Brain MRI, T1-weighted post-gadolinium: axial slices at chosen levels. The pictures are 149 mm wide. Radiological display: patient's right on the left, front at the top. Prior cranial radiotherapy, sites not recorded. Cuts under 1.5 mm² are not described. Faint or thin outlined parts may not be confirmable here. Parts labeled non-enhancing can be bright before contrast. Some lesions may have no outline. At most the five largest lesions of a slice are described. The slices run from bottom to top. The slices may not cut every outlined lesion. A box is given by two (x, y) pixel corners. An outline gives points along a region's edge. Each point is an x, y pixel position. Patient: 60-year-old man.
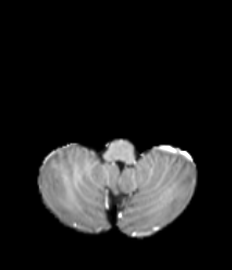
Slice 1: No metastasis is outlined at this level.
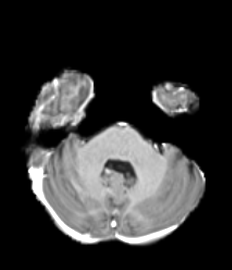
Slice 2: Thin, surface-based enhancing metastasis over the right cerebral hemisphere, 45 mm from end to end in two parts, parts at outline (43, 86) (50, 87) (47, 94) (50, 95) (51, 99) (53, 100) (49, 116) (50, 118) (53, 118) (58, 113) (65, 113) (66, 115) (68, 115) (73, 109) (78, 109) (79, 106) (83, 105) (84, 116) (81, 121) (78, 124) (41, 123) (40, 125) (42, 126) (38, 130) (33, 127) (29, 127) (29, 117) (32, 111) (35, 109) (37, 97) (39, 96) and outline (29, 146) (33, 146) (34, 149) (29, 149).
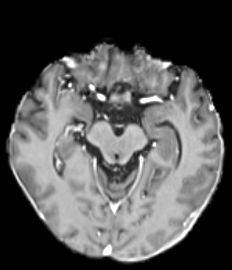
Slice 3: Thin, surface-based enhancing metastasis over the right cerebral hemisphere, 64 mm from end to end in two parts, parts at outline (10, 133) (13, 134) (13, 138) (12, 138) (11, 140) (8, 141) (8, 138) (10, 136) and outline (11, 167) (15, 168) (19, 178) (22, 181) (22, 183) (25, 185) (26, 189) (28, 190) (32, 197) (35, 199) (36, 204) (38, 206) (37, 209) (39, 210) (40, 213) (42, 213) (46, 217) (48, 225) (37, 214) (37, 212) (35, 210) (35, 208) (33, 207) (31, 201) (25, 195) (21, 188) (21, 186) (15, 179) (13, 171) (11, 170); thin, surface-based enhancing metastasis over the left cerebral hemisphere, 114 mm long and up to 6 mm thick, (191, 219).
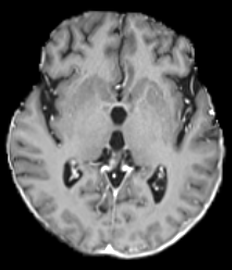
Slice 4: Plaque-like enhancing deposit over the right cerebral hemisphere, 107 mm from end to end in two parts, parts at (21, 189) and outline (75, 246) (89, 247) (90, 249) (100, 250) (101, 253) (96, 255) (85, 254) (79, 252) (78, 250) (73, 249); thin, surface-based enhancing metastasis over the left cerebral hemisphere, 104 mm from end to end in two parts, parts at outline (123, 254) (147, 254) (145, 257) (138, 258) (122, 258) and (185, 227).
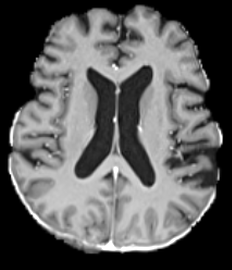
Slice 5: Thin, surface-based enhancing metastasis over the right cerebral hemisphere, 84 mm long and up to 6 mm thick, outline (11, 156) (11, 168) (15, 182) (21, 189) (22, 197) (25, 199) (26, 204) (35, 211) (41, 220) (56, 231) (75, 236) (85, 243) (94, 244) (98, 249) (97, 254) (87, 254) (81, 249) (70, 246) (62, 239) (57, 239) (33, 218) (18, 197) (13, 182) (11, 181) (11, 175) (7, 169) (7, 160); plaque-like enhancing deposit over the right frontoparietal region, 24 mm long and up to 3 mm thick, outline (19, 109) (21, 109) (18, 112) (19, 112) (18, 118) (17, 120) (15, 121) (15, 128) (14, 129) (14, 135) (13, 136) (13, 146) (11, 146) (10, 144) (10, 132) (11, 131) (11, 127) (13, 126) (13, 120) (14, 119) (15, 112) (16, 112); plaque-like enhancing deposit over the left cerebral hemisphere, 66 mm long and up to 4 mm thick, outline (211, 198) (214, 199) (210, 205) (209, 210) (202, 216) (200, 221) (193, 226) (192, 230) (187, 235) (183, 236) (173, 244) (163, 247) (162, 249) (131, 250) (127, 252) (132, 246) (154, 246) (156, 244) (169, 241) (198, 218) (199, 214) (202, 212); plaque-like enhancing deposit over the left frontoparietal region, 14 mm long and up to 4 mm thick, outline (217, 123) (220, 124) (220, 129) (222, 133) (222, 144) (220, 144) (220, 139) (217, 136) (217, 131) (216, 130) (216, 124).
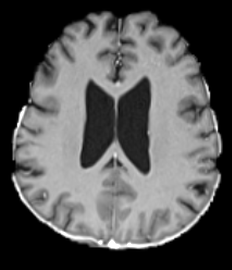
Slice 6: Plaque-like enhancing deposit over the right cerebral hemisphere, 71 mm long and up to 5 mm thick, outline (13, 174) (15, 178) (21, 185) (25, 197) (35, 207) (35, 209) (39, 211) (41, 216) (45, 217) (61, 231) (70, 235) (90, 236) (91, 238) (96, 239) (98, 246) (90, 247) (88, 244) (74, 242) (71, 239) (65, 238) (60, 233) (55, 232) (44, 222) (37, 220) (32, 212) (22, 202) (21, 198) (15, 190); sheet-like enhancing lesion over the right frontoparietal region, 37 mm long and up to 5 mm thick, outline (28, 104) (28, 108) (26, 109) (24, 117) (24, 122) (22, 123) (21, 132) (17, 139) (17, 152) (15, 154) (15, 160) (13, 160) (14, 129) (17, 126) (18, 114) (22, 108); sheet-like enhancing lesion over the left cerebral hemisphere, 73 mm from end to end in two parts, parts at outline (210, 203) (209, 209) (199, 219) (199, 221) (193, 227) (189, 229) (187, 232) (183, 233) (181, 236) (179, 236) (165, 244) (161, 244) (160, 246) (145, 247) (144, 249) (135, 249) (134, 246) (144, 246) (146, 244) (153, 244) (159, 242) (163, 239) (166, 239) (170, 236) (175, 235) (182, 228) (186, 227) (198, 215) (200, 211) (204, 209) and outline (218, 173) (221, 174) (220, 185) (218, 186) (216, 192) (214, 193) (213, 200) (210, 202) (210, 195) (213, 190) (214, 184) (216, 183) (216, 178); plaque-like enhancing deposit over the left frontoparietal region, 30 mm long and up to 4 mm thick, outline (211, 111) (214, 111) (214, 114) (217, 116) (218, 132) (221, 135) (222, 141) (222, 151) (218, 157) (216, 143) (217, 132) (214, 129) (213, 114).
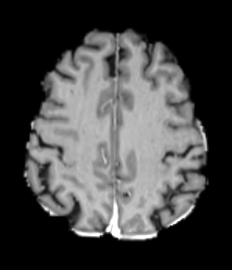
Slice 7: Thin, surface-based enhancing metastasis over the right frontoparietal region, 5 mm, box (26, 141)-(29, 148); thin, surface-based enhancing metastasis over the right cerebral hemisphere, 42 mm from end to end in two parts, parts at outline (44, 206) (45, 207) (47, 207) (48, 209) (53, 210) (56, 216) (55, 217) (52, 217) (48, 211) (43, 210) (42, 207) and outline (73, 228) (78, 231) (82, 232) (98, 232) (101, 233) (101, 236) (98, 238) (96, 236) (80, 236) (76, 235) (74, 232) (72, 232); plaque-like enhancing deposit over the left cerebral hemisphere, 56 mm from end to end in two parts, parts at outline (154, 231) (157, 231) (157, 235) (154, 238) (148, 239) (118, 239) (113, 236) (113, 233) (119, 233) (120, 235) (136, 236) and outline (191, 206) (195, 206) (195, 208) (185, 220) (182, 220) (177, 224) (171, 225) (171, 222) (179, 217) (188, 207); sheet-like enhancing lesion over the left frontoparietal region, 22 mm long and up to 4 mm thick, outline (196, 120) (202, 123) (204, 132) (206, 133) (207, 145) (209, 146) (209, 151) (207, 153) (203, 151) (202, 138) (200, 137) (198, 128) (196, 126).
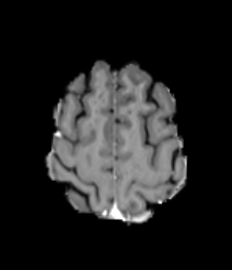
Slice 8: Plaque-like enhancing deposit over the right frontoparietal region, 25 mm long and up to 3 mm thick, outline (53, 141) (56, 141) (57, 142) (57, 145) (54, 148) (54, 152) (51, 154) (51, 157) (50, 158) (50, 162) (51, 164) (53, 165) (53, 170) (52, 171) (53, 171) (53, 175) (54, 176) (54, 180) (52, 180) (49, 176) (49, 168) (47, 166) (47, 156) (51, 150) (51, 145) (53, 143); sheet-like enhancing lesion over the right frontal region, 13 mm long and up to 3 mm thick, outline (59, 100) (62, 100) (61, 103) (61, 109) (59, 110) (59, 113) (56, 120) (54, 119) (54, 111) (56, 110) (56, 107); plaque-like enhancing deposit over the left cerebral hemisphere, 14 mm long and up to 5 mm thick, outline (149, 210) (152, 211) (152, 215) (148, 220) (144, 222) (133, 222) (133, 219) (135, 217) (137, 217); thin, surface-based enhancing metastasis over the left frontoparietal region, 28 × 8 mm, outline (185, 159) (187, 159) (187, 179) (185, 181) (185, 184) (182, 186) (181, 190) (173, 198) (168, 199) (167, 194) (176, 183).
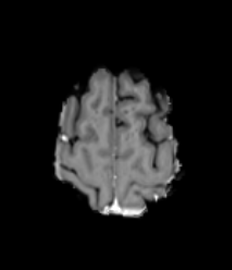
Slice 9: Sheet-like enhancing lesion over the right frontoparietal region, 28 mm long and up to 4 mm thick, outline (62, 137) (62, 142) (64, 146) (59, 152) (59, 162) (62, 165) (62, 175) (64, 176) (64, 181) (58, 180) (56, 175) (56, 168) (54, 166) (56, 161) (56, 146) (58, 140) (60, 140); thin, surface-based enhancing metastasis over the right frontal region, 15 mm long and up to 3 mm thick, outline (65, 104) (67, 104) (67, 105) (68, 106) (67, 108) (67, 109) (66, 109) (65, 110) (65, 114) (64, 115) (64, 122) (63, 122) (62, 123) (61, 126) (59, 126) (59, 122) (61, 120) (61, 113) (62, 112) (62, 108); sheet-like enhancing lesion over the left cerebral hemisphere, 15 mm long and up to 5 mm thick, outline (141, 206) (146, 206) (146, 209) (143, 211) (141, 214) (135, 214) (132, 217) (130, 217) (127, 214) (124, 216) (124, 211) (125, 211) (126, 209) (128, 209) (129, 207) (133, 207) (134, 209) (136, 209) (137, 207) (140, 207).
Number of metastases: seven; total tumor volume 40 mL. The largest by volume, 114 × 29 mm, is over the left cerebral hemisphere.